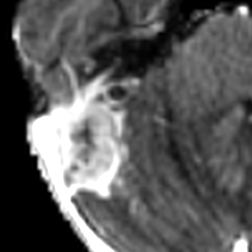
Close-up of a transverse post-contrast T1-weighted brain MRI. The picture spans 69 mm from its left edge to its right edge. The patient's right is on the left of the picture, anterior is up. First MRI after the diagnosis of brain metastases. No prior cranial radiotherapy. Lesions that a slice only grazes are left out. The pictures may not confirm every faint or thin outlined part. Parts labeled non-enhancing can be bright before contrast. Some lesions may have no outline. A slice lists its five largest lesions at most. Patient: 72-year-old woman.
- Near the tentorium on the right there is an enhancing mass, 29 × 24 mm. It is partly non-enhancing.